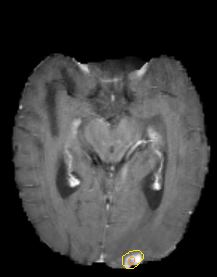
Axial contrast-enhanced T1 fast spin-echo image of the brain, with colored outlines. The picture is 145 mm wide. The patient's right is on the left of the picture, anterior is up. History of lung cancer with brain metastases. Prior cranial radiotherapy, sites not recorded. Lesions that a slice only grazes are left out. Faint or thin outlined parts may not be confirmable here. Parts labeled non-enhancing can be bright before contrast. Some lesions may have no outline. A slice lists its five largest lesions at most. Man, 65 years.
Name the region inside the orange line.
The non-enhancing core, 5 mm.
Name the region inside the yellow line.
A metastasis in the left parieto-occipital region measures 15 × 11 mm. Its center does not enhance.